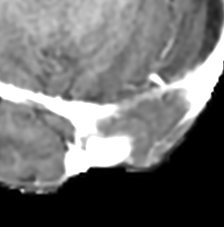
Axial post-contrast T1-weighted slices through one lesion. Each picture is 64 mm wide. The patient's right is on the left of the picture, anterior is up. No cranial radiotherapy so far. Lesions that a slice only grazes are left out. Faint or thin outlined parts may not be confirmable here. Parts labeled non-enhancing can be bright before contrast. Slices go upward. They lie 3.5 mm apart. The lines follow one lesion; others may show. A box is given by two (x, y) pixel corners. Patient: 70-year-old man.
Slice 1: the lesion has no outline here.
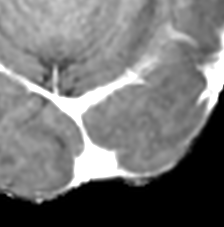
Slice 2: the lesion has no outline here.
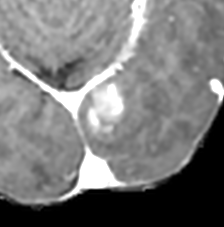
Slice 3: 17 × 13 mm, with a non-enhancing core, box (82, 82)-(126, 142).
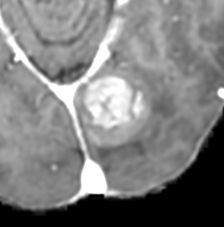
Slice 4: 23 × 20 mm in two parts, with a non-enhancing core, parts at box (82, 75)-(150, 148) and box (137, 79)-(143, 84).
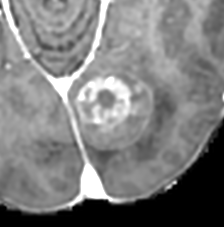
Slice 5: 25 × 23 mm, with a non-enhancing core, box (75, 70)-(155, 150).
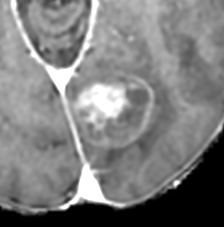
Slice 6: 25 × 22 mm, with a non-enhancing core, box (75, 72)-(155, 148).
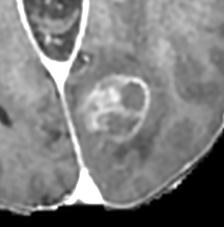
Slice 7: 23 × 20 mm, with a non-enhancing core, box (77, 75)-(155, 143).
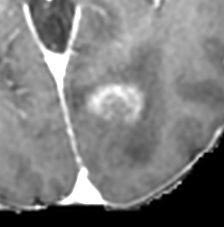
Slice 8: 17 × 14 mm, box (87, 82)-(143, 126).
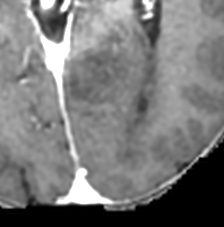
Slice 9: the lesion has no outline here.
Findings: There is a metastasis in the left cerebral hemisphere. It measures 25 × 23 mm in the axial plane and 24 mm in total height, with a volume of 5.9 mL. The non-enhancing core makes up 27% of its volume.